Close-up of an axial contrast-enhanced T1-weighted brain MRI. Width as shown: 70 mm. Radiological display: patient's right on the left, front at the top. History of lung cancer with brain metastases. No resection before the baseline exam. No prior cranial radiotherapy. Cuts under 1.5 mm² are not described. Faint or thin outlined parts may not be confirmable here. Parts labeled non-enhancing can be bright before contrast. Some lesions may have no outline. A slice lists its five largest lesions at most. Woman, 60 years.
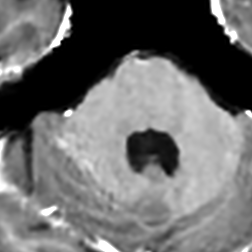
Findings: An enhancing metastasis, 4 mm, lies in the right cerebellar hemisphere.
Impression: Metastasis in the right cerebellar hemisphere.